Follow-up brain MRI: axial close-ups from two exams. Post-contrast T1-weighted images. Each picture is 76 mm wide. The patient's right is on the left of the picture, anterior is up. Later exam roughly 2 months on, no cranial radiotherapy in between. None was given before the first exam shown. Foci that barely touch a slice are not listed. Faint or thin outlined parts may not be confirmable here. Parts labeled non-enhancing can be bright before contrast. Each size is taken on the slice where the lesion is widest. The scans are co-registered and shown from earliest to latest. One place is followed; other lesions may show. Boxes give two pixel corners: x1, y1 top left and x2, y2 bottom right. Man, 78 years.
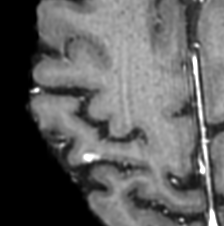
First exam: 7 × 5 mm, 0.07 mL, box x1=82 y1=152 x2=101 y2=163.
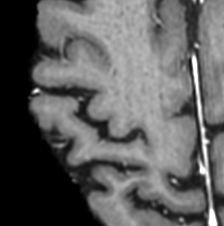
Second exam: 2 mm, 0.006 mL, box x1=83 y1=155 x2=88 y2=159.
A metastasis in the right parietal lobe is followed. On the second exam, it decreased from 7 to 2 mm (volume 0.07 to 0.006 mL).